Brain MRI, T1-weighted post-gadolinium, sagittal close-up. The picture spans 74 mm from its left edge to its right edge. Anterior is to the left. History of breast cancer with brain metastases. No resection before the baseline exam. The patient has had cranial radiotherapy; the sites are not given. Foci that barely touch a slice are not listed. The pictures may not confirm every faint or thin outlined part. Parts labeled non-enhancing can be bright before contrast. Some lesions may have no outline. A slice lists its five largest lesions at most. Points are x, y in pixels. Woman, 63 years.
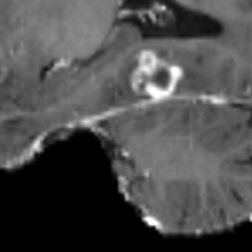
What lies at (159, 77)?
Near the tentorium on the left there is a metastatic lesion, 17 × 16 mm. Its center does not enhance.
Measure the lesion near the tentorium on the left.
About 17 × 16 mm.